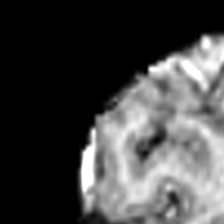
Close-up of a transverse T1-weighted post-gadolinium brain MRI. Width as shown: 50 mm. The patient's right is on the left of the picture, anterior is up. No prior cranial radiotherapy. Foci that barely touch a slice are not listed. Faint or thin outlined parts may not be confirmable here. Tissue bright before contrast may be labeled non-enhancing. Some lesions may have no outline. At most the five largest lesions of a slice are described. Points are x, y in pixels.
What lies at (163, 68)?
Over the right frontal region there is a thin, surface-based enhancing metastasis, 7 × 4 mm.